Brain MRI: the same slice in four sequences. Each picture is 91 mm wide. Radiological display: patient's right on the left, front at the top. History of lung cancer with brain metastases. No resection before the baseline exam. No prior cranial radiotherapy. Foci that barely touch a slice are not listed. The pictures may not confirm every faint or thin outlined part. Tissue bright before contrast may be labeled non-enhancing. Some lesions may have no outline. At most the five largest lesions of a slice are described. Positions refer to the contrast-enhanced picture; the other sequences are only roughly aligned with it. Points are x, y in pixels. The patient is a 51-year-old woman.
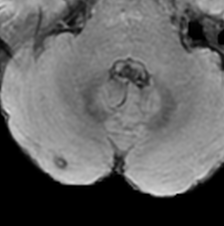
T2 FLAIR image.
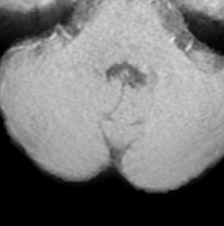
Pre-contrast T1-weighted image.
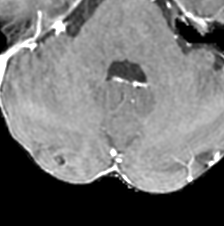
T1-weighted post-gadolinium image.
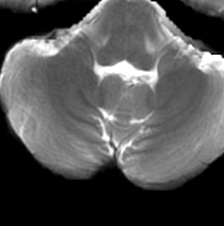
T2-weighted image.
A poorly enhancing lesion, 4 mm, lies in the right cerebellar hemisphere. Location in the picture: (66, 161).